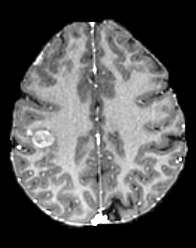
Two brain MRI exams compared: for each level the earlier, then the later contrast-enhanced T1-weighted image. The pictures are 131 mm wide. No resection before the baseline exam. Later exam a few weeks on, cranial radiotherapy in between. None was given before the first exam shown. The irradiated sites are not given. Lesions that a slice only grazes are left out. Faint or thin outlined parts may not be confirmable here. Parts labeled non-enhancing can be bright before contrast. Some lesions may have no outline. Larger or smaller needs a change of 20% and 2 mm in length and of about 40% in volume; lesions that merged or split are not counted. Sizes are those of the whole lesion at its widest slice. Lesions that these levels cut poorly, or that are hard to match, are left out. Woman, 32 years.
Level 1, earlier: lesion in the right frontoparietal region, 21 mm; lesion in the right frontal lobe, 11 mm.
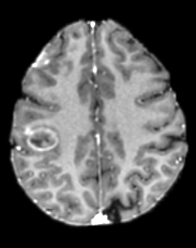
Level 1, later: the lesion in the right frontoparietal region has a volume of 4.1 mL, previously 1.5 mL; the lesion in the right frontal lobe has grown from 11 to 16 mm (volume 0.37 to 1.0 mL).
Among the lesions described: one larger.